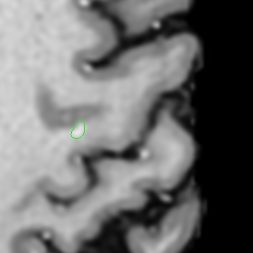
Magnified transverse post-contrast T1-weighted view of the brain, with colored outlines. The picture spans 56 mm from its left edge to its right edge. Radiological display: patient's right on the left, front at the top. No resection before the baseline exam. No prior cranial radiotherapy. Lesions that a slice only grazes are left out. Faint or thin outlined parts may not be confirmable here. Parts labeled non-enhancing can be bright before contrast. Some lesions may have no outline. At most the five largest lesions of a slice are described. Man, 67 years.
Green: tumor.
In the left frontoparietal region there is an enhancing nodule, 4 mm.